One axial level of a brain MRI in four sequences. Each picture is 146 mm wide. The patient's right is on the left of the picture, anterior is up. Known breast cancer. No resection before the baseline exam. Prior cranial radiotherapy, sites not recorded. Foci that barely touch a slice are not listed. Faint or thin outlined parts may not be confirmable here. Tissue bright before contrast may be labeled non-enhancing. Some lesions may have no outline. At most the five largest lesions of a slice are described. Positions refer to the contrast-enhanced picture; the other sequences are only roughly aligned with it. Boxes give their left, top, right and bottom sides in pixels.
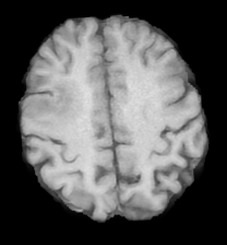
Pre-contrast T1-weighted image.
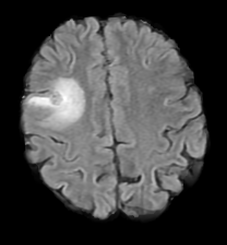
T2 FLAIR image.
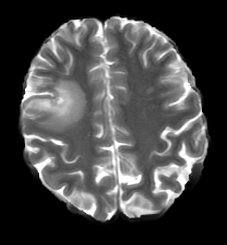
T2-weighted image.
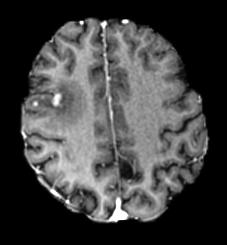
Contrast-enhanced T1-weighted image.
Findings: This slice shows three metastases. In the right frontal lobe there is an enhancing nodule, 5 × 5 mm. Surrounding edema measures 38 × 33 mm on this slice. Position: box left=32, top=100, right=38, bottom=107. In the right frontal lobe there is a faint lesion, 4 mm. The bright T2/FLAIR signal around it joins that of the neighboring lesion. Location in the picture: box left=40, top=95, right=46, bottom=100. An enhancing metastasis in the right frontal lobe measures 11 × 9 mm. The bright T2/FLAIR signal around it joins that of the neighboring lesion. Location in the picture: box left=51, top=92, right=63, bottom=108.
Impression: Multiple brain metastases.